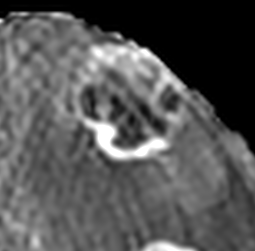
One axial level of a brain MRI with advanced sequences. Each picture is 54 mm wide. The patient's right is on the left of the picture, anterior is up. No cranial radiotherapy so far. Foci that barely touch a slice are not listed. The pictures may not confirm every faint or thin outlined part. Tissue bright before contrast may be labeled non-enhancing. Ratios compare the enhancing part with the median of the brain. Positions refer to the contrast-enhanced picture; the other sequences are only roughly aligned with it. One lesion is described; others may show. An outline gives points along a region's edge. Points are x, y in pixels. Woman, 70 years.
Contrast-enhanced T1-weighted image.
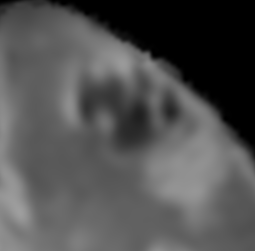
Diffusion-weighted image.
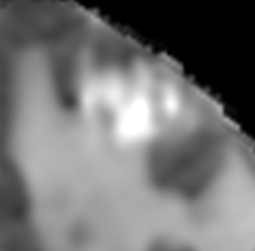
ADC map.
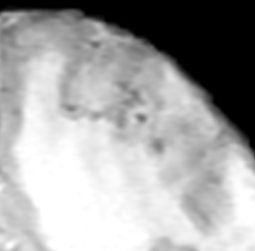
Susceptibility-weighted image.
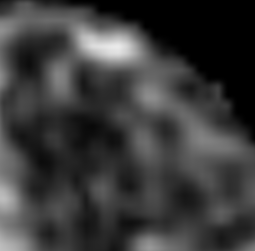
ASL perfusion image.
{"lesion": "ring-enhancing metastasis in the left frontal lobe, 27 × 23 mm, rim-enhancing; outline 129,41 183,79 192,113 174,148 119,165 71,117 70,84 92,44", "susceptibility": "no marked signal loss"}